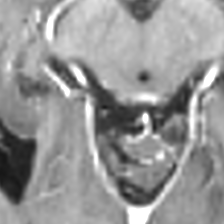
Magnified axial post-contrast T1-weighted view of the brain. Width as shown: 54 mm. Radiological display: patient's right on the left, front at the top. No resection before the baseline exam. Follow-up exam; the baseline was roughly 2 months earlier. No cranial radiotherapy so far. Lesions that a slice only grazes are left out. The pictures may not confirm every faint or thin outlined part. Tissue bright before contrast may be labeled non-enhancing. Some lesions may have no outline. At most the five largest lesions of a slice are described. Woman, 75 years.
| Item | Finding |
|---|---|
| Lesion 1 | enhancing lesion in the posterior fossa, near the midline, 17 × 9 mm in four parts |